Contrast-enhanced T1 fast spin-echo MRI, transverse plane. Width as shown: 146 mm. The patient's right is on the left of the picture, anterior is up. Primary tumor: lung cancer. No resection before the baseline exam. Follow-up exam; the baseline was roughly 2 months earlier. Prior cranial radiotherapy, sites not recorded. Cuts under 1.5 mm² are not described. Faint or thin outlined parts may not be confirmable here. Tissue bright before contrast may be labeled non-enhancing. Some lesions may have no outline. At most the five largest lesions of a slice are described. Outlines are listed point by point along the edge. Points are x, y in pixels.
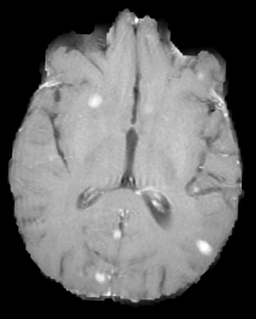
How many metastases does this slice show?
Three: 8 × 6 mm in the right deep gray matter, 8 × 6 mm in the right parieto-occipital region and 13 × 8 mm in the left parietal lobe.
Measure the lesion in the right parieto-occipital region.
About 8 × 6 mm.